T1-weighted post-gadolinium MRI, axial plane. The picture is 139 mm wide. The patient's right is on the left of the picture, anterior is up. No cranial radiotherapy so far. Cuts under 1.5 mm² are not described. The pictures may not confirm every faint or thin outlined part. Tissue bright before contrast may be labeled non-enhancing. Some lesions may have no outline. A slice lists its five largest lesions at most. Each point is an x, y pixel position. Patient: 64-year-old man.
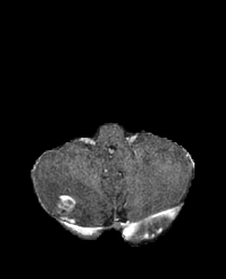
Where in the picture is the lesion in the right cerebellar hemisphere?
(66, 203).
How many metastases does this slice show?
One: 13 × 12 mm in the right cerebellar hemisphere.